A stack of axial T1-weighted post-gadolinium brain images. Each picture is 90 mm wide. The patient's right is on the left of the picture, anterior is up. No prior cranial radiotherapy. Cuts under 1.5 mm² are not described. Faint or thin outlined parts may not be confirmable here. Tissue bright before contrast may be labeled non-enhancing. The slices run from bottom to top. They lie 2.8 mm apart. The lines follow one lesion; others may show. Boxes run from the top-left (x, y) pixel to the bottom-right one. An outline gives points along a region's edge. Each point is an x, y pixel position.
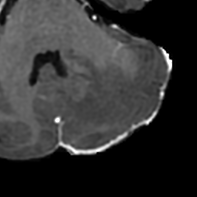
Slice 1: the lesion has no outline here.
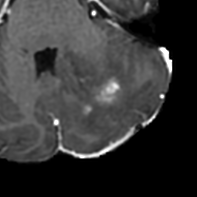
Slice 2: 19 × 6 mm in two parts, parts at box (84, 106) to (91, 112) and box (101, 83) to (117, 101).
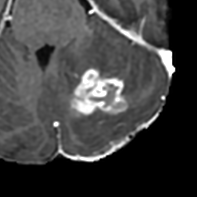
Slice 3: 26 × 24 mm, box (70, 69) to (125, 115).
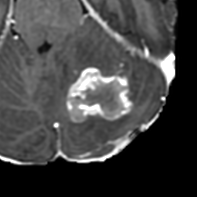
Slice 4: 30 × 27 mm in four parts, largest parts at outline 89,66 95,66 105,76 118,77 112,81 97,80 81,98 73,97 69,101 70,115 66,111 67,92 80,73 and outline 85,104 91,106 99,104 107,118 99,115 91,115 88,118 85,118 81,123 74,123 70,116 79,120 83,118 83,107 and outline 130,108 131,111 124,117 122,117 121,118 115,118 118,115 120,112 126,112.
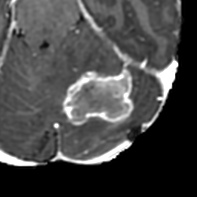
Slice 5: 32 × 26 mm in two parts, parts at outline 87,70 94,70 103,75 116,78 109,83 102,83 95,79 90,80 73,99 66,103 68,114 72,118 83,118 89,112 105,112 108,116 115,118 124,116 130,111 126,119 118,123 106,123 100,118 93,117 81,126 74,126 69,121 67,116 61,110 61,103 66,95 67,89 and box (127, 97) to (131, 104).
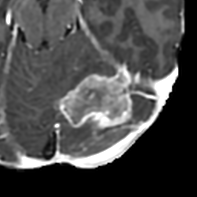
Slice 6: 34 × 27 mm in three parts, parts at outline 80,83 80,87 75,92 74,96 67,97 63,101 63,111 65,117 60,115 55,107 57,101 and outline 96,112 104,112 106,117 112,121 128,119 119,126 114,126 109,129 100,129 95,132 92,132 92,127 89,124 74,129 67,122 67,119 70,119 77,123 82,121 89,115 94,115 and box (94, 73) to (111, 80).
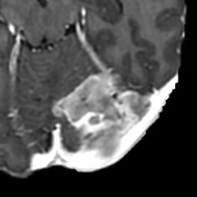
Slice 7: 36 × 27 mm in three parts, parts at box (52, 97) to (64, 118) and box (74, 123) to (92, 135) and outline 129,116 128,123 111,129 103,134 98,134 100,129 98,124 103,118 113,124 116,124 121,123.
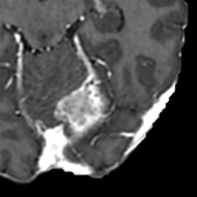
Slice 8: 21 × 18 mm in two parts, parts at outline 57,104 60,108 60,111 64,115 67,115 70,119 71,122 70,124 68,123 63,123 61,120 58,119 54,115 and box (81, 123) to (98, 132).
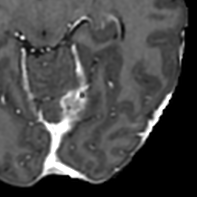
Slice 9: 7 × 3 mm, box (60, 112) to (71, 123).
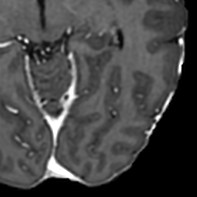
Slice 10: the lesion has no outline here.
There is enhancement along the surgical cavity in the left cerebellar hemisphere. It extends over 36 mm in the axial plane and 22 mm in height; volume 3.2 mL.